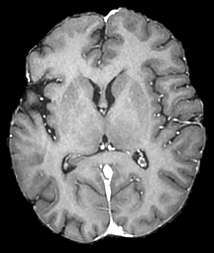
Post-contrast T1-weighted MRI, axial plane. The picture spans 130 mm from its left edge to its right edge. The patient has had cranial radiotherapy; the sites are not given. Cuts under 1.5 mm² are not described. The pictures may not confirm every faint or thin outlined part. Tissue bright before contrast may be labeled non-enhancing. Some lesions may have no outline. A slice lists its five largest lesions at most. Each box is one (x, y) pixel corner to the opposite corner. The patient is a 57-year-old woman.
In the right fronto-insular region there is a poorly enhancing lesion, 2 mm. Location in the picture: box (52, 97) to (55, 100).